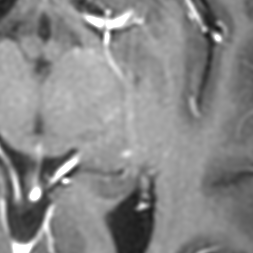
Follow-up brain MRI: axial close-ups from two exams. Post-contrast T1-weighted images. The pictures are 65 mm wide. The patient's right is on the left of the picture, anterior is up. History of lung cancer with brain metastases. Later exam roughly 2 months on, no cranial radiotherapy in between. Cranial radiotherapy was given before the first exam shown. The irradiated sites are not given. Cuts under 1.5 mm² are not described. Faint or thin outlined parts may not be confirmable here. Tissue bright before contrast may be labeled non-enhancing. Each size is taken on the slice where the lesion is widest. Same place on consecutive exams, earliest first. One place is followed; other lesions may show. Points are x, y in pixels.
First exam: 3 mm, 0.008 mL, (125, 153).
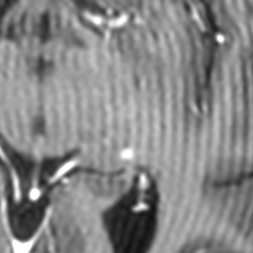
Second exam: 4 mm, 0.03 mL, (125, 155).
- A metastasis in the left deep gray matter is followed.
- On the second exam, it measures 4 mm, previously 3 mm (volume 0.008 to 0.03 mL).